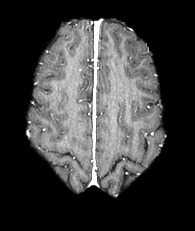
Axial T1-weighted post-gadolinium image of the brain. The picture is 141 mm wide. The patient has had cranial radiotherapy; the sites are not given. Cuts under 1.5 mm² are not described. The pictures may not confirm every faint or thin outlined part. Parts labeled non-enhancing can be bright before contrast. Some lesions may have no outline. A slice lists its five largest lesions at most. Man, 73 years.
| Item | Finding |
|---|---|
| Lesion 1 | enhancing metastasis in the right frontal lobe, 2 mm |